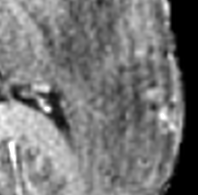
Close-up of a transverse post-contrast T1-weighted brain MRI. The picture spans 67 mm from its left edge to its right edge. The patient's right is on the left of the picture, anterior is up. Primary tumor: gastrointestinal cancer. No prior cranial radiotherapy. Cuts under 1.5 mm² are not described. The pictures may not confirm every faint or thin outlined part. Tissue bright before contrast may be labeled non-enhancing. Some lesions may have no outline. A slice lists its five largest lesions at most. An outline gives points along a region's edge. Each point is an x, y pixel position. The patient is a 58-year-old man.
A resection cavity of 16 × 8 mm lies in the left temporal lobe. Position: outline 151,88 157,94 167,93 170,100 184,108 184,121 179,126 169,118 167,109 157,99 147,99 147,89. There is enhancement along the surgical cavity in the left temporal lobe, measuring 9 × 4 mm. Position: outline 162,107 168,109 170,120 176,127 175,132 168,132 167,124 159,121 159,110.